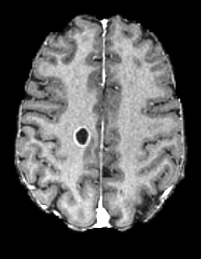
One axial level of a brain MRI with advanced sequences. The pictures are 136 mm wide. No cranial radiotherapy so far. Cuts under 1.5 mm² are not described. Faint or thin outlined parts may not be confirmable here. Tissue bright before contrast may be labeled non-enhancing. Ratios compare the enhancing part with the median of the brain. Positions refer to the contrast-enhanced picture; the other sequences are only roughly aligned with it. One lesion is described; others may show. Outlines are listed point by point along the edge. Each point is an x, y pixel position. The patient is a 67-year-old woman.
Contrast-enhanced T1-weighted image.
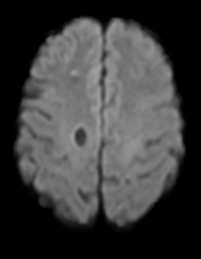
Diffusion-weighted image.
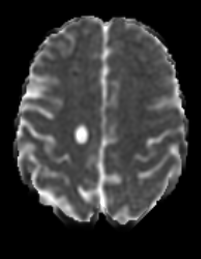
ADC map.
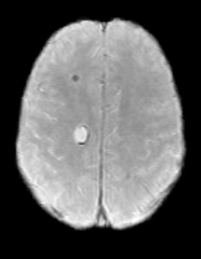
Susceptibility-weighted image.
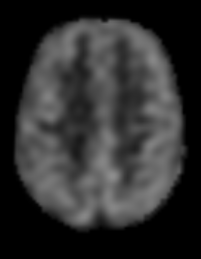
Arterial spin labeling perfusion image.
There is a faint lesion in the right frontoparietal region, measuring 16 × 14 mm. Location in the picture: outline (80, 125) (87, 125) (91, 132) (90, 143) (86, 148) (78, 148) (72, 138) (73, 130). There is no marked susceptibility signal loss in it.